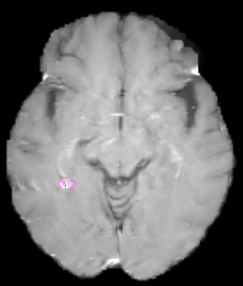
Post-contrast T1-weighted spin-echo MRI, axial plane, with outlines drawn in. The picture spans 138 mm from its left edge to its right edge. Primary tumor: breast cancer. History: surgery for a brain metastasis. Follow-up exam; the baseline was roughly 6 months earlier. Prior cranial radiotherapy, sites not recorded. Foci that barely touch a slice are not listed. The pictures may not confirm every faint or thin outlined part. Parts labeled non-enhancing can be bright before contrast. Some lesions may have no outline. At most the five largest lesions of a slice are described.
Magenta: tumor.
- There is an enhancing lesion in the right cerebral hemisphere, measuring 9 × 7 mm in two parts.